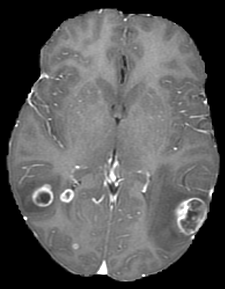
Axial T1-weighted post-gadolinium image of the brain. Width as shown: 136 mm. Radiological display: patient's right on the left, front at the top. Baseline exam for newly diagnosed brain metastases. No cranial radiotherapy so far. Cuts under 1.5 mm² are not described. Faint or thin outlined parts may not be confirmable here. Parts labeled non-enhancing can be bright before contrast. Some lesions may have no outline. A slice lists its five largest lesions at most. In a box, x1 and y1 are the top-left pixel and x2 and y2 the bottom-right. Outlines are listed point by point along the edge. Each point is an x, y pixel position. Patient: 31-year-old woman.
Four lesions are outlined on this slice. A centrally non-enhancing metastasis, 15 × 13 mm, lies in the right temporoparietal region. It has a non-enhancing center. Position: outline 44,184 49,184 52,188 53,202 49,206 37,206 32,200 32,195. There is a metastasis in the right cerebral hemisphere, measuring 10 × 8 mm. A non-enhancing core lies within it. In the picture: outline 65,189 72,189 74,191 74,199 68,204 60,201 60,195. An enhancing lesion, 4 mm, lies in the right parieto-occipital region. In the picture: box x1=72 y1=243 x2=79 y2=250. A ring-enhancing lesion, 24 × 20 mm, lies in the left temporoparietal region. It is ring-enhancing. Position: outline 192,196 204,200 210,210 202,226 187,237 176,225 176,208.